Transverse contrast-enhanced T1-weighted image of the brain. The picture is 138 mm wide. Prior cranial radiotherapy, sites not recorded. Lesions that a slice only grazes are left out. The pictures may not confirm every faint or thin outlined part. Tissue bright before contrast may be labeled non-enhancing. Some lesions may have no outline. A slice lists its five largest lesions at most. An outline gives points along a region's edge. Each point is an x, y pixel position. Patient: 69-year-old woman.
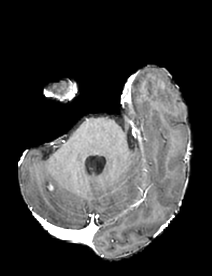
- An enhancing nodule, 5 × 5 mm, lies in the right cerebellar hemisphere. Location in the picture: outline 49,183 52,183 54,186 54,190 52,191 48,190 47,187.